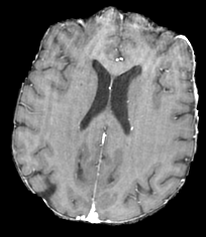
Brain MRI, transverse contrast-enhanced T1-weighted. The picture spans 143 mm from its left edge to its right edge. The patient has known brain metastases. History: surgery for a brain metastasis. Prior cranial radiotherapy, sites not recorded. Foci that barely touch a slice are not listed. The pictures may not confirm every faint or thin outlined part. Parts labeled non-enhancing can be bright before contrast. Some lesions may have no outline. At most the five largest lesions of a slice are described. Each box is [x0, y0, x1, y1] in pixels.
There is a poorly enhancing lesion in the right parietal lobe, measuring 5 × 3 mm. Position: box [13, 149, 17, 156].